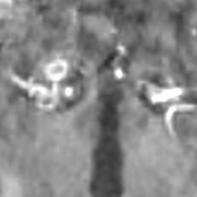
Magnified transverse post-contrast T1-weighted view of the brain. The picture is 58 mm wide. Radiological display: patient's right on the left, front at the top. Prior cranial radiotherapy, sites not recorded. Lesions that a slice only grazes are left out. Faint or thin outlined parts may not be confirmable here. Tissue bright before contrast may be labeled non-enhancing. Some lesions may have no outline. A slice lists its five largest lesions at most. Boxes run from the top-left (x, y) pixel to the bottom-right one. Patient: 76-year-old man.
Findings: A metastasis, 9 × 7 mm, lies in the right cerebral hemisphere. A non-enhancing core lies within it. In the picture: box (42, 59) to (71, 81).
Impression: Metastasis in the right cerebral hemisphere.